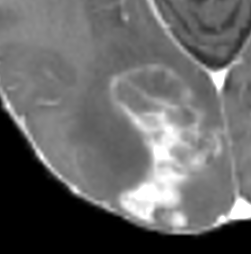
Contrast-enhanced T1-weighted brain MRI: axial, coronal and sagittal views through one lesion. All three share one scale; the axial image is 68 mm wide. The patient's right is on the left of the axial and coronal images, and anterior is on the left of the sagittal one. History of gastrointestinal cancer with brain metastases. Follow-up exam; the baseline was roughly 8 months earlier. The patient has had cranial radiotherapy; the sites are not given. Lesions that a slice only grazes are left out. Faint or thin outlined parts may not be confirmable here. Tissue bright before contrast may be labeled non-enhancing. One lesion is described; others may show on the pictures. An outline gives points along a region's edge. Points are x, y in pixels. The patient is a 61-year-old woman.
Axial: 47 × 32 mm, outline 137,64 169,64 196,91 201,118 222,133 222,155 209,162 206,182 183,188 180,205 188,212 187,229 137,224 123,215 118,202 118,194 151,163 144,142 110,101 110,78.
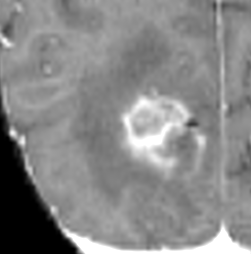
Coronal: 27 × 22 mm, outline 152,89 174,95 195,113 191,124 206,137 197,176 189,173 194,163 183,162 171,180 163,180 141,162 132,162 123,148 123,107.
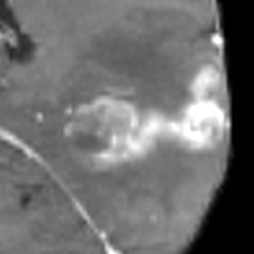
Sagittal: 48 × 30 mm, outline 210,61 223,62 219,71 226,76 219,98 228,127 210,154 184,154 170,139 162,139 148,157 114,170 96,170 92,162 80,162 72,154 64,124 83,100 114,87 140,107 172,113 190,98 191,77.
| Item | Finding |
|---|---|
| Lesion | metastasis in the right parieto-occipital region |
| Size | 47 × 32 mm axial, 32 mm high, 12 mL |
| Part labeled non-enhancing | 26% |